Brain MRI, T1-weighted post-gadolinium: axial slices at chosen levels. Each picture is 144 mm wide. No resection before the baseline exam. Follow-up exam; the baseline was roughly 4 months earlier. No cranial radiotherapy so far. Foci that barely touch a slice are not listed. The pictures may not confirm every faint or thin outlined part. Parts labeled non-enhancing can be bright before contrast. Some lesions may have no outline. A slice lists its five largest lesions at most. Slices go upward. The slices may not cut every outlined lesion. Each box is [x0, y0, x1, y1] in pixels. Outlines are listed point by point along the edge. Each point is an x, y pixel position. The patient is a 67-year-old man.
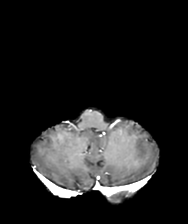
Slice 1: No metastasis recorded here.
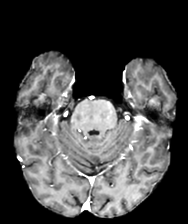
Slice 2: No metastasis recorded here.
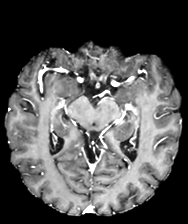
Slice 3: No metastasis recorded here.
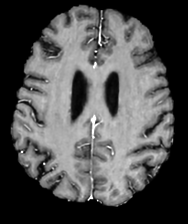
Slice 4: No metastasis recorded here.
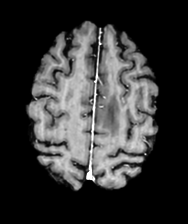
Slice 5: No metastasis is outlined at this level.
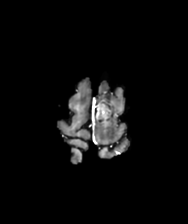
Slice 6: Thin, surface-based enhancing metastasis over the left frontal region, 18 × 11 mm.
Findings: One metastasis of 18 × 11 mm (1.0 mL) lies over the left frontal region.